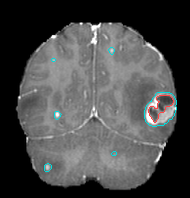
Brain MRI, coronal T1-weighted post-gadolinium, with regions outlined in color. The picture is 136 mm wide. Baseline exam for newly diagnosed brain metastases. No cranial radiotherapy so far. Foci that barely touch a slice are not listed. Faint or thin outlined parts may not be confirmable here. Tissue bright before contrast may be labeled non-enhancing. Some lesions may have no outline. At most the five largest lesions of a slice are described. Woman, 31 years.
Cyan: tumor; red: non-enhancing core.
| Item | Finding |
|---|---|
| Lesion 1 | enhancing nodule in the right cerebellar hemisphere, 6 × 5 mm |
| Lesion 2 | enhancing nodule in the right temporo-occipital region, 5 × 5 mm |
| Lesion 3 | enhancing lesion in the left parietal lobe, 5 mm |
| Lesion 4 | faint lesion in the left cerebellar hemisphere, 3 mm |
| Lesion 5 | ring-enhancing lesion in the left temporoparietal region, 27 × 20 mm, rim-enhancing |